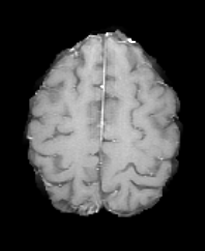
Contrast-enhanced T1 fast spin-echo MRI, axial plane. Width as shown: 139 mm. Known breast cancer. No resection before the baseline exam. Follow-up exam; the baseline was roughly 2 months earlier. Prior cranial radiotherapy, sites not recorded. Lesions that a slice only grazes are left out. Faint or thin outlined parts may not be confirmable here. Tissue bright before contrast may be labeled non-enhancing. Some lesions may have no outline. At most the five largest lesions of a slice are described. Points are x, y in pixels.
A poorly enhancing lesion, 12 × 6 mm in two parts, lies near the midline. Position: parts at (106, 122) and (106, 134).